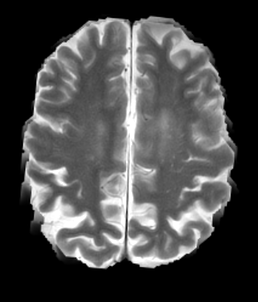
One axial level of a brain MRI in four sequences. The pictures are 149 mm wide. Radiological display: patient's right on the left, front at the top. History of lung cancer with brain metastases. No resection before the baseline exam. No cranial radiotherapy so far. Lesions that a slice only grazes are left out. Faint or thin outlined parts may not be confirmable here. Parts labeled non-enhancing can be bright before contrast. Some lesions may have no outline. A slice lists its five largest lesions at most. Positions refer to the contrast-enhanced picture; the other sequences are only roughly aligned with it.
T2-weighted image.
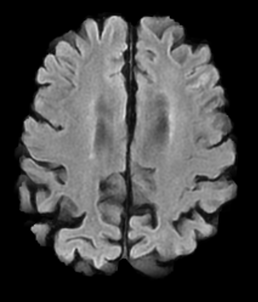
FLAIR image.
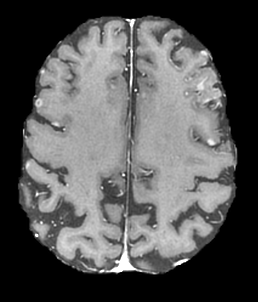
T1-weighted post-gadolinium image.
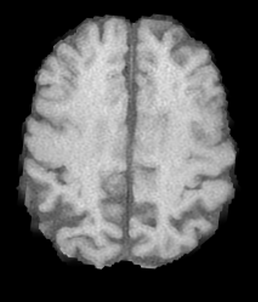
Unenhanced T1-weighted image.
- Eight lesions are outlined on this slice.
- An enhancing metastasis in the right frontal lobe measures 6 × 6 mm.
- An enhancing lesion, 8 × 5 mm, lies in the left frontal lobe.
- An enhancing metastasis, 4 mm, lies in the left frontal lobe. No surrounding edema is seen on this slice.
- An enhancing metastasis, 11 × 9 mm in two parts, lies in the left frontal lobe.
- There is an enhancing metastasis in the left frontal lobe, measuring 5 mm. No surrounding edema is seen on this slice.